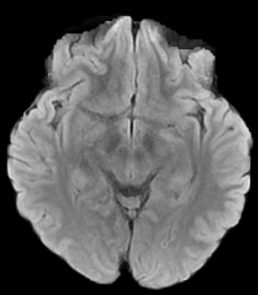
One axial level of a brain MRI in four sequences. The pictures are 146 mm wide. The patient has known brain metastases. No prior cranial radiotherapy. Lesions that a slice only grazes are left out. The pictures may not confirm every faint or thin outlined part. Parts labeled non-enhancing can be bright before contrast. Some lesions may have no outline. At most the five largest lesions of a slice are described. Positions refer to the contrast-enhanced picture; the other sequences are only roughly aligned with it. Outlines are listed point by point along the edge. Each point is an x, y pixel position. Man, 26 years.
FLAIR image.
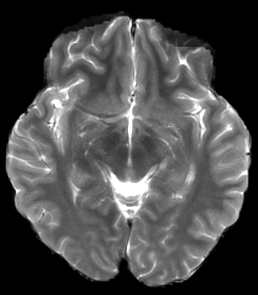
T2-weighted image.
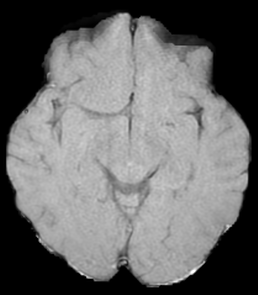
Pre-contrast T1-weighted image.
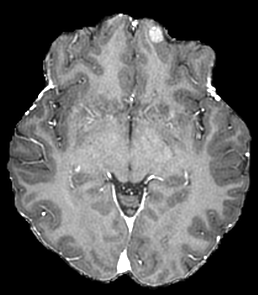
T1-weighted post-gadolinium image.
- A metastasis, 10 × 9 mm, lies in the left frontal lobe. Location in the picture: outline (151, 27) (162, 28) (164, 39) (161, 42) (155, 43) (150, 40) (148, 31).